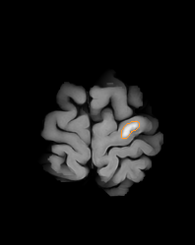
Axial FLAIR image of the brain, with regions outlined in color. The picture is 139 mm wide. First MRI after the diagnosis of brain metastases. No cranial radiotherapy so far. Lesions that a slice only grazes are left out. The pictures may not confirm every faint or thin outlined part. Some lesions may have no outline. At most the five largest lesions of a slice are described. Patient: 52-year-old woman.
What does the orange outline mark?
FLAIR-bright signal (edema), covering 0.8 cm² of this slice.